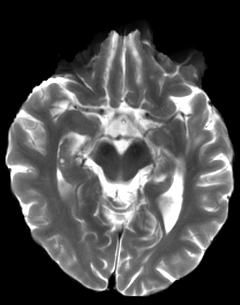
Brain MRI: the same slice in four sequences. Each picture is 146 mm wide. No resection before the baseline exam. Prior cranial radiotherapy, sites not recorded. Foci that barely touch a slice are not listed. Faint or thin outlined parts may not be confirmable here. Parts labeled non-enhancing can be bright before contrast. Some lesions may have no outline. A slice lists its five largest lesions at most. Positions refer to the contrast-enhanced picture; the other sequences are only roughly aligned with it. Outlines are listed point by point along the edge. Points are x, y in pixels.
T2-weighted image.
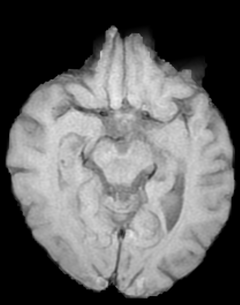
Unenhanced T1-weighted image.
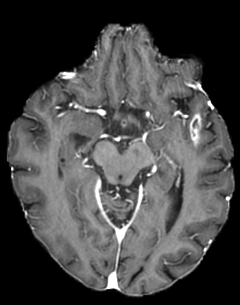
Contrast-enhanced T1-weighted image.
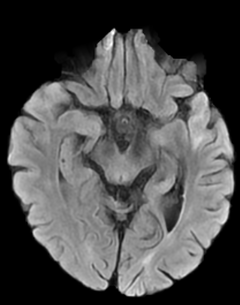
T2 FLAIR image.
In the left temporo-insular region there is enhancement along the surgical cavity, 21 × 9 mm. Its center does not enhance. Surrounding edema measures 26 × 12 mm on this slice. In the picture: outline 197,113 203,118 203,130 201,132 202,141 195,147 189,135 189,121.